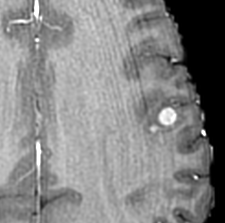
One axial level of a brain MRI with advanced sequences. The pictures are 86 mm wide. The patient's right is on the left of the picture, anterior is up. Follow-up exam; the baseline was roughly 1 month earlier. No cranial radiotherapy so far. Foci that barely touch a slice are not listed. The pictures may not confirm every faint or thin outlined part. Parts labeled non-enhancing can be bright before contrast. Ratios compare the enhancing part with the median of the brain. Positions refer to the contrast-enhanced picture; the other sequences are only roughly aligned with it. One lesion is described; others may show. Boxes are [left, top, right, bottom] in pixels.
T1-weighted post-gadolinium image.
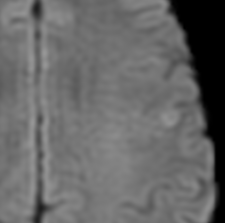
Diffusion-weighted image.
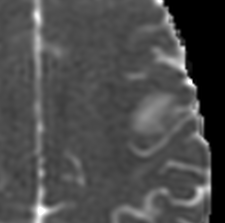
ADC map.
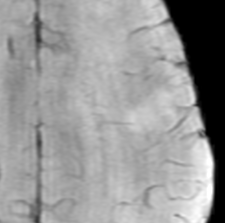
Susceptibility-weighted image.
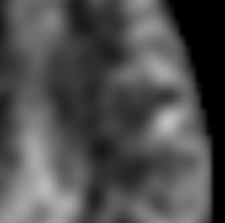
Arterial spin labeling perfusion image.
There is an enhancing metastasis in the left frontoparietal region, measuring 13 × 8 mm in two parts. Location in the picture: parts at box [149, 123, 159, 134] and box [157, 108, 178, 127]. The ADC of the enhancing part is about 1.3 times that of brain. There is no marked susceptibility signal loss in it. The ASL signal of the enhancing part is about 1.8 times that of brain.